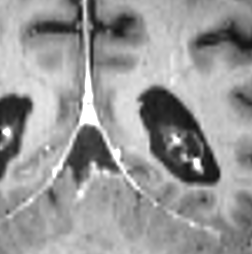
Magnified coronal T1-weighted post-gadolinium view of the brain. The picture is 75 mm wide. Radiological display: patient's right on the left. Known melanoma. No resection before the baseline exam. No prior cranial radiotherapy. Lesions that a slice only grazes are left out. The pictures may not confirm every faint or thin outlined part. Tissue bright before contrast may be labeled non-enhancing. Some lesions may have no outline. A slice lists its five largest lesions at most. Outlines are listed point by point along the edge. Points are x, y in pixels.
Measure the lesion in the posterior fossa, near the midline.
About 12 × 4 mm.
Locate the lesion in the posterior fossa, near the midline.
Outline (93, 163) (96, 169) (100, 171) (100, 177) (95, 178) (89, 184) (84, 198) (78, 199) (77, 190) (84, 184) (89, 171) (93, 168).